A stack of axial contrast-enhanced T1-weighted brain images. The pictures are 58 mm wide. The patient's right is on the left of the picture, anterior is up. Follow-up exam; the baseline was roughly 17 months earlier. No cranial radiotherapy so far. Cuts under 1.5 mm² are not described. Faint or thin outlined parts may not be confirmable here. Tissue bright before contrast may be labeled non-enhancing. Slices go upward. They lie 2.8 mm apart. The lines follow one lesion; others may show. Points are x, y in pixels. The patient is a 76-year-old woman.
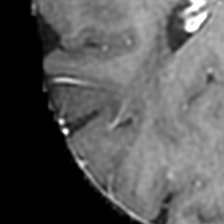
Slice 1: the lesion has no outline here.
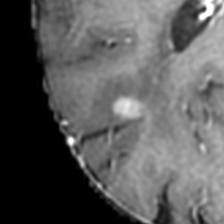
Slice 2: 9 × 7 mm, (126, 107).
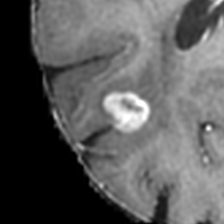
Slice 3: 13 × 12 mm, with a non-enhancing core, (127, 111).
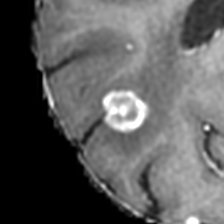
Slice 4: 13 × 12 mm, with a non-enhancing core, (125, 111).
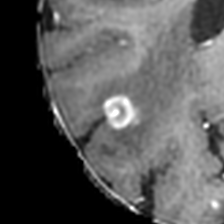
Slice 5: 11 × 10 mm, with a non-enhancing core, (120, 111).
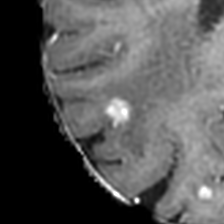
Slice 6: 7 × 7 mm, (118, 110).
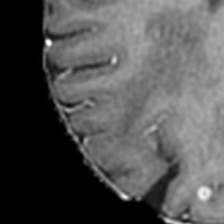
Slice 7: the lesion has no outline here.
- The images show a metastasis in the right temporoparietal region.
- Overall size: 13 × 12 mm axially, 15 mm craniocaudally; volume 0.93 mL.
- About 17% of the lesion does not enhance.